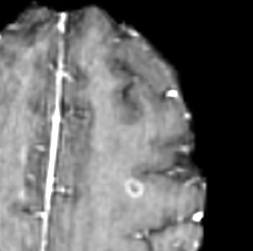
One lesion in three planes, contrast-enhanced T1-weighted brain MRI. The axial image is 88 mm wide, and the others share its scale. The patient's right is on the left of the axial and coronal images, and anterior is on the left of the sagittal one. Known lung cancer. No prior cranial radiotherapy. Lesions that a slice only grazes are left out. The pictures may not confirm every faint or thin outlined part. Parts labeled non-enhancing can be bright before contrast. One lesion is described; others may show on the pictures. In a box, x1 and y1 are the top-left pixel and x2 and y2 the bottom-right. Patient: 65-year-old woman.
Axial: 8 × 7 mm, box x1=125 y1=178 x2=145 y2=198.
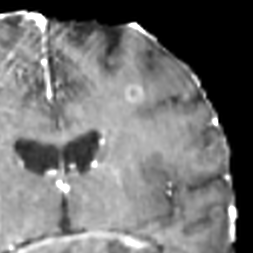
Coronal: 8 × 8 mm, box x1=125 y1=84 x2=145 y2=105.
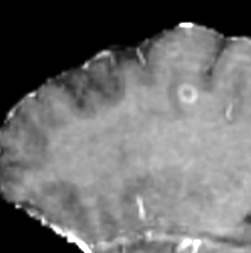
Sagittal: 8 × 7 mm, box x1=177 y1=84 x2=198 y2=105.
{"lesion": "enhancing lesion in the left frontal lobe", "size": "8 × 7 mm axial, 7 mm high, 0.19 mL", "non-enhancing core": "5%"}